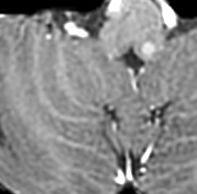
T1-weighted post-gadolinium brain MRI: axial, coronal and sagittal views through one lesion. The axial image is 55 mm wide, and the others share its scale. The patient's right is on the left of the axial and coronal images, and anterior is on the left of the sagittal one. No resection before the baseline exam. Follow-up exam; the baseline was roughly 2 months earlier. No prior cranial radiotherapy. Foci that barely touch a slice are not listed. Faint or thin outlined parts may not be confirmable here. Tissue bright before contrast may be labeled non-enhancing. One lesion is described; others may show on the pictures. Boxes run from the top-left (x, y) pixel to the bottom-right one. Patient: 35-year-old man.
Axial: 5 × 4 mm, box (141, 41) to (156, 59).
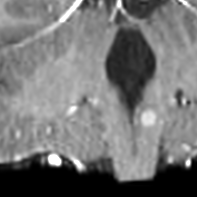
Coronal: 5 × 4 mm, box (141, 109) to (155, 126).
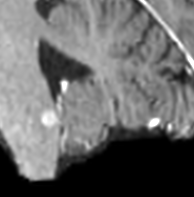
Sagittal: 6 × 5 mm, box (41, 109) to (59, 126).
There is an enhancing nodule in the posterior fossa, near the midline. Overall size: 5 × 4 mm axially, 5 mm craniocaudally; volume 0.05 mL.